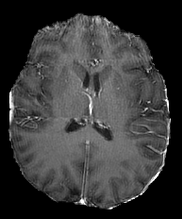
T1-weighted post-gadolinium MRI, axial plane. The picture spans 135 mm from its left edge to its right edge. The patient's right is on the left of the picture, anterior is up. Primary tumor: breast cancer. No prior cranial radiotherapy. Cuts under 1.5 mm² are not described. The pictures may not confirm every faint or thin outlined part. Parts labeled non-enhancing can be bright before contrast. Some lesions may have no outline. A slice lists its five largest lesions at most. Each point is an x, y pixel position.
Findings: Three lesions are outlined on this slice. A plaque-like enhancing deposit, 31 mm long and up to 3 mm thick, lies over the right cerebral hemisphere. Position: (11, 105). Over the left frontal region there is a sheet-like enhancing lesion, 5 mm. In the picture: (109, 22). There is a plaque-like enhancing deposit over the left cerebral hemisphere, measuring 102 mm from end to end in seven parts. In the picture: largest parts at (152, 179) and (167, 103) and (169, 125).
Impression: Multiple brain metastases.